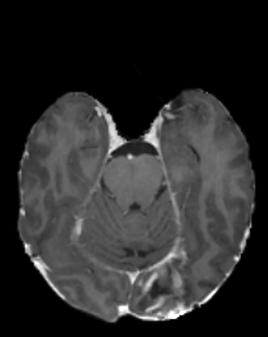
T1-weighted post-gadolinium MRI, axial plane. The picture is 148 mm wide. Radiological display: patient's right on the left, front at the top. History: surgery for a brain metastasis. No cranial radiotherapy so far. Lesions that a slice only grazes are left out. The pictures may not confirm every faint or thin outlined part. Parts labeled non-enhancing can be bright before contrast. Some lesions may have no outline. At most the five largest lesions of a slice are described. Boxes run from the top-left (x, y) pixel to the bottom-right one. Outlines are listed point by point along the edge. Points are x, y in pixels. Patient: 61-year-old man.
{"cavity": "near the tentorium on the left, 34 × 23 mm; parts at box (139, 259) to (184, 313) and box (177, 247) to (187, 263)", "lesion 1": "enhancing tissue at the cavity margin near the tentorium on the left, 29 × 8 mm in three parts; parts at outline 140,280 143,280 143,287 144,289 148,293 147,293 145,296 141,295 141,288 139,285 139,281 and box (150, 271) to (157, 280) and box (167, 254) to (175, 260)", "lesion 2": "enhancing tissue at the cavity margin near the midline, 3 mm, faint; box (145, 309) to (150, 313)", "lesion 3": "enhancement along the surgical cavity on the left, 21 mm from end to end in two parts; parts at box (156, 299) to (184, 319) and box (180, 294) to (183, 297)"}